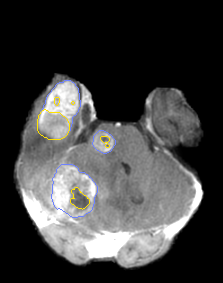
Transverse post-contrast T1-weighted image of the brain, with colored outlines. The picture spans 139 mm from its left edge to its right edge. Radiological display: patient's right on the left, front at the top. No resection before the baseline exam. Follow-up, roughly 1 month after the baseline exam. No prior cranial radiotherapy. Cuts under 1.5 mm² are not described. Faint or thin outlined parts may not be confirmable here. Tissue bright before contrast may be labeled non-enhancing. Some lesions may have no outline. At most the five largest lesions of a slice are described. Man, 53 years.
Blue: tumor; yellow: part labeled non-enhancing.
Three metastases lie at this level. A metastatic lesion in the right temporal lobe measures 39 × 22 mm. It has a part labeled non-enhancing. A ring-enhancing metastasis, 35 × 29 mm, lies in the right posterior fossa. It has a non-enhancing center. A metastatic lesion, 14 × 14 mm, lies in the right side of the brainstem. A non-enhancing core lies within it.